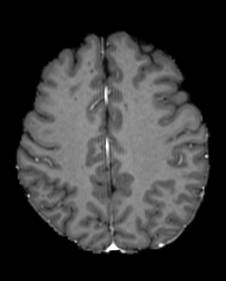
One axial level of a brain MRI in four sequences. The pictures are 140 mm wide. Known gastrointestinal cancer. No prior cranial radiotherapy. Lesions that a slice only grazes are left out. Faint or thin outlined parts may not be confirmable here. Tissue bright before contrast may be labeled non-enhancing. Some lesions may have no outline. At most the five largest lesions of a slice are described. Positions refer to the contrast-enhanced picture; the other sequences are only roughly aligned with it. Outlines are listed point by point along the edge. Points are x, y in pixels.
T1-weighted post-gadolinium image.
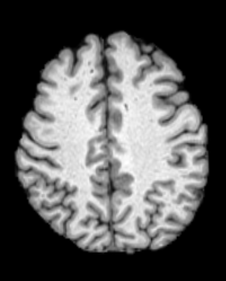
Unenhanced T1-weighted image.
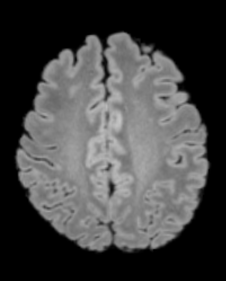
FLAIR image.
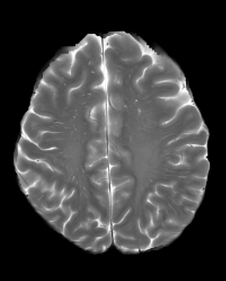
T2-weighted image.
- There is an enhancing lesion in the left parieto-occipital region, measuring 5 × 4 mm. There is no edema around it at this level. Location in the picture: outline (159, 241) (166, 244) (159, 249) (158, 247).